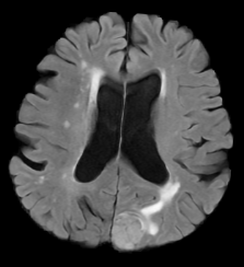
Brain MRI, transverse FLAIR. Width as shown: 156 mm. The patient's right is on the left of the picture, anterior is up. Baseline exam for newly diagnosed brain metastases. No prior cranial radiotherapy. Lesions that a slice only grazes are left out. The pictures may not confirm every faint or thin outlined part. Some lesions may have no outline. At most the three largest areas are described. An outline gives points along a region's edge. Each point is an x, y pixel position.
{"edema 1": "47 × 22 mm in the left parieto-occipital region; outline 167,183 179,183 180,187 177,193 173,197 172,201 165,206 159,213 152,217 152,220 158,224 159,227 158,234 156,235 146,234 141,240 141,243 137,244 139,242 141,237 141,220 133,211 133,208 147,206 155,202 159,197 159,190"}